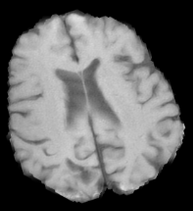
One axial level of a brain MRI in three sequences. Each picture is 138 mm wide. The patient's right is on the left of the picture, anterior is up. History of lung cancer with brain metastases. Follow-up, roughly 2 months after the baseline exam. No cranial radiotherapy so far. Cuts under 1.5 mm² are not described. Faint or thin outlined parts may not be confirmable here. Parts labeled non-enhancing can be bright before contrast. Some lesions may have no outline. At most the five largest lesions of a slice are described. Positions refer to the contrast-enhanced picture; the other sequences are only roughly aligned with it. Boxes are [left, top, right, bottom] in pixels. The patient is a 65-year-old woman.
Pre-contrast T1-weighted image.
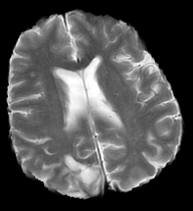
T2-weighted image.
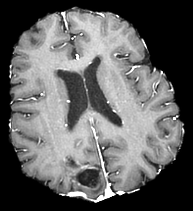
T1-weighted post-gadolinium image.
There is a surgical cavity in the right parieto-occipital region, 28 × 16 mm on this slice. T2/FLAIR-bright signal of 34 × 17 mm, edema or treatment change, borders it. Position: box [69, 160, 100, 188]. In the right parietal lobe there is enhancing tissue at the cavity margin, 2 mm. Position: box [84, 166, 87, 168].